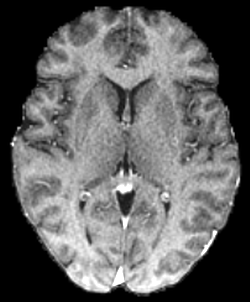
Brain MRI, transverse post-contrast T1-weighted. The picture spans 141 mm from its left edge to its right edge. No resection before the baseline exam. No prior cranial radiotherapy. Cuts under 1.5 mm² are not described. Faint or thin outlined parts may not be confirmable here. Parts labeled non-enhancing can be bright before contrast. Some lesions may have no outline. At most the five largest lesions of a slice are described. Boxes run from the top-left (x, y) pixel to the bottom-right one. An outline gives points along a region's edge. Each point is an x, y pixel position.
An enhancing metastasis in the right parieto-occipital region measures 6 × 6 mm. Location in the picture: outline 72,263 80,264 79,272 72,272 70,267. A lesion, 2 mm, lies in the left occipital lobe. Its enhancement is faint at this level. Location in the picture: box (153, 282) to (155, 285). In the left deep gray matter there is a faint lesion, 6 × 4 mm. In the picture: outline 174,135 178,137 177,146 170,145.